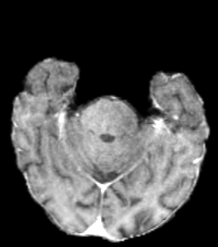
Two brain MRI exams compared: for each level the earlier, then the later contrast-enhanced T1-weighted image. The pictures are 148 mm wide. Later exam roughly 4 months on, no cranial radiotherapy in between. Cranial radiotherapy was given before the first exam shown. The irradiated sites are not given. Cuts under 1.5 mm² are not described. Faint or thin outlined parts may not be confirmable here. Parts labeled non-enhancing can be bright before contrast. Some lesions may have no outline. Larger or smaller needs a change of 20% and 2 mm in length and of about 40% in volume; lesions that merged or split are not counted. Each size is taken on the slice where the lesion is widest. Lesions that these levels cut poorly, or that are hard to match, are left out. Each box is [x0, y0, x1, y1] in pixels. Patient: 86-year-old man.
Level 1, earlier: lesion in the left temporal lobe, 6 mm, box [173, 115, 178, 120].
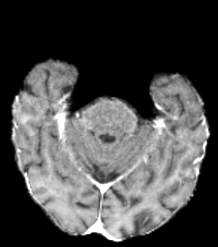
Level 1, later: the lesion in the left temporal lobe measures 4 mm against 6 mm before (volume 0.04 to 0.008 mL), box [173, 115, 177, 120].
Lesions described: one.